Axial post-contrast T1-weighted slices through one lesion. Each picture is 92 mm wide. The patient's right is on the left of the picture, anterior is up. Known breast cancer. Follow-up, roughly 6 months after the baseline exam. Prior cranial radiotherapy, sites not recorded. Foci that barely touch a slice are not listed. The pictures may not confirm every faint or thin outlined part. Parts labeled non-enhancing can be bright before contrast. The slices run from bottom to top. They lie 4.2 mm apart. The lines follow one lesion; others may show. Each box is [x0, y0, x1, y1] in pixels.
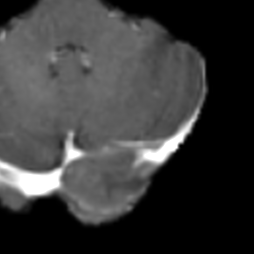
Slice 1: the lesion has no outline here.
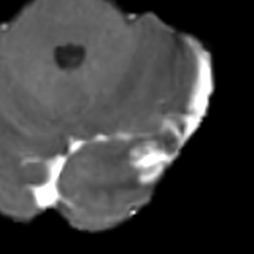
Slice 2: 17 × 16 mm, box [129, 139, 172, 184].
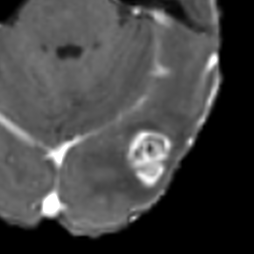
Slice 3: 23 × 17 mm, with a non-enhancing core, box [127, 129, 172, 190].
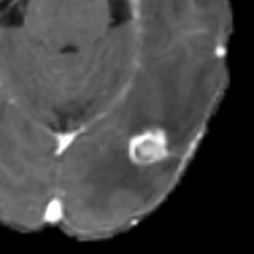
Slice 4: 17 × 15 mm, with a non-enhancing core, box [127, 127, 170, 168].
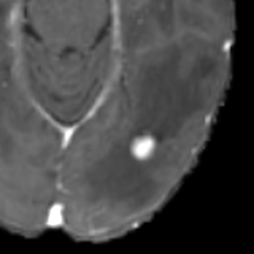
Slice 5: 13 × 10 mm, box [129, 129, 157, 162].
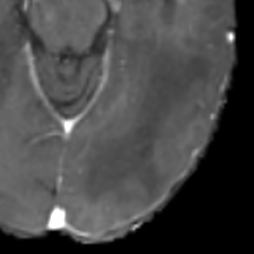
Slice 6: the lesion has no outline here.
Findings: The images show an enhancing mass near the tentorium on the left. It measures 23 × 17 mm in the axial plane and 20 mm in total height, with a volume of 3.0 mL. About 11% of the lesion does not enhance.